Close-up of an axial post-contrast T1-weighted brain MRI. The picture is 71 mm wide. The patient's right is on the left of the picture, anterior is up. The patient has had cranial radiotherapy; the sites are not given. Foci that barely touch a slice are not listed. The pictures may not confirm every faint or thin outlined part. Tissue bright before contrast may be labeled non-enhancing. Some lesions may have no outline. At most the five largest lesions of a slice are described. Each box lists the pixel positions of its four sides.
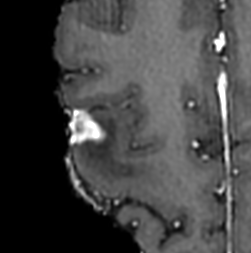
Findings: There is a metastatic lesion in the right frontal lobe, measuring 12 × 11 mm. Position: box left=69, top=108, right=108, bottom=146.
Impression: Enhancing metastasis in the right frontal lobe.